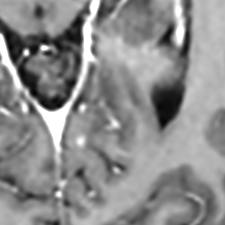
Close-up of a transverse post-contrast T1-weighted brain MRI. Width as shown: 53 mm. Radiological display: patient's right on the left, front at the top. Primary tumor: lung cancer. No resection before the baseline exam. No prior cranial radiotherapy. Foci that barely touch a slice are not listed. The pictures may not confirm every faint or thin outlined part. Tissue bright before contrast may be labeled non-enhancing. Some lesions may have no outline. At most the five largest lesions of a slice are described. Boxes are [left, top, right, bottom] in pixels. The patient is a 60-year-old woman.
Findings: In the paramedian parieto-occipital region there is an enhancing lesion, 3 mm. Position: box [76, 135, 85, 147].
Impression: Enhancing nodule in the paramedian parieto-occipital region.